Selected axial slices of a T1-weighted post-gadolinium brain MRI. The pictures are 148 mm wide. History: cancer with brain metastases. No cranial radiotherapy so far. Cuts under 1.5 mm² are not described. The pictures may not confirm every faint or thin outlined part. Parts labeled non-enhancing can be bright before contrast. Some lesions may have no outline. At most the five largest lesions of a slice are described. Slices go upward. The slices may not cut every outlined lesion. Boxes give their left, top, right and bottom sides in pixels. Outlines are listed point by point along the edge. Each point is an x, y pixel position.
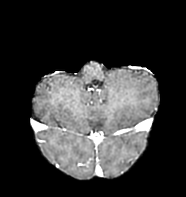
Slice 1: Metastatic lesion in the right occipital region, 9 × 7 mm.
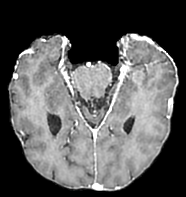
Slice 2: No metastasis recorded here.
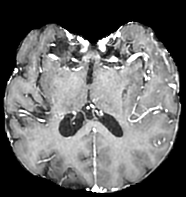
Slice 3: No metastasis recorded here.
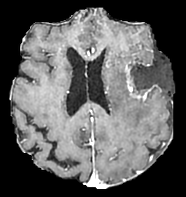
Slice 4: Surgical cavity in the left fronto-insular region, 33 × 25 mm.
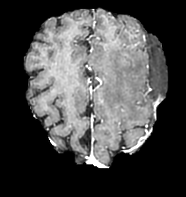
Slice 5: No metastasis is outlined at this level.
Findings: One metastasis of 13 × 5 mm (0.24 mL) lies in the right occipital region. Surgical cavity in the left fronto-insular region, 34 × 25 mm, with no outlined tumor touching it.